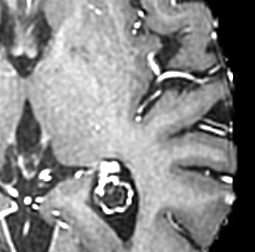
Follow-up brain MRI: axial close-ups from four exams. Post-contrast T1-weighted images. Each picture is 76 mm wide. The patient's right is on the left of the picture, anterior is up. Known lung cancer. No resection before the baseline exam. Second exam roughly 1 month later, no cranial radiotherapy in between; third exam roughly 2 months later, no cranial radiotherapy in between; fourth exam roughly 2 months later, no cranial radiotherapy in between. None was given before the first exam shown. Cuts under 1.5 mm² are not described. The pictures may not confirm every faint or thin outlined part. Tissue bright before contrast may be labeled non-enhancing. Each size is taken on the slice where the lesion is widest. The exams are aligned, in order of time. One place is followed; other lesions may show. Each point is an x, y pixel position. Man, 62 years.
First exam: 4 mm, 0.01 mL, (228, 199).
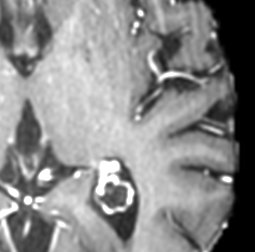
Second exam: no lesion outlined at this place.
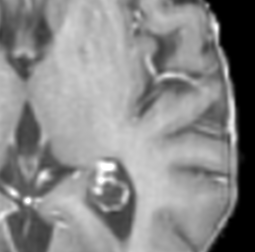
Third exam: no lesion outlined at this place.
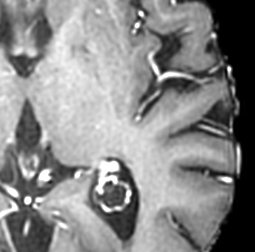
Fourth exam: no lesion outlined at this place.
The images follow a lesion at the surface of the left temporal lobe. On the second exam, it is not outlined any more (4 mm before). On the third exam, it still has no outline. On the fourth exam, it still has no outline.